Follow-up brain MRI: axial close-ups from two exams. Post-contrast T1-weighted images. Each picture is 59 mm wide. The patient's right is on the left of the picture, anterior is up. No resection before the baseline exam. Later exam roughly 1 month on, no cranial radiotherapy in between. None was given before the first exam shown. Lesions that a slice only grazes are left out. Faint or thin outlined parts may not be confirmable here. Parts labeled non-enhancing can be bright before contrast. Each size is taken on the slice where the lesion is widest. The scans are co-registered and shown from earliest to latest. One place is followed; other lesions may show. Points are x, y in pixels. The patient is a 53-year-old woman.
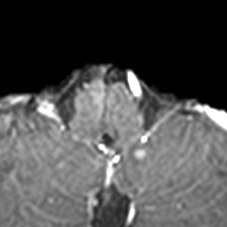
First exam: 4 mm, 0.03 mL, (140, 152).
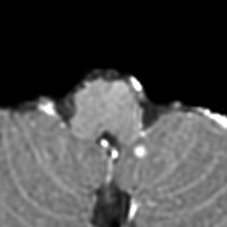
Second exam: 4 mm, 0.04 mL, (140, 150).
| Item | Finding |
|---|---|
| Lesion | metastasis in the left posterior fossa |
| Second exam | measures 4 mm against 4 mm before (volume 0.03 to 0.04 mL) |